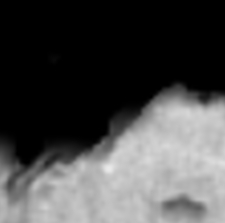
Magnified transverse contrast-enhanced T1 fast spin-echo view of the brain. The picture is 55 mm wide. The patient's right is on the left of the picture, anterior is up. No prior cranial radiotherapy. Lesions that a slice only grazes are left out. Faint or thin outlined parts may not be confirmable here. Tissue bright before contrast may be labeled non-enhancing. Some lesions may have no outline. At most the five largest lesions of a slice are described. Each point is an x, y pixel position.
A poorly enhancing lesion, 6 × 3 mm, lies in the right cerebellar hemisphere. Location in the picture: (107, 166).